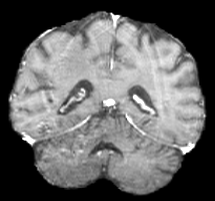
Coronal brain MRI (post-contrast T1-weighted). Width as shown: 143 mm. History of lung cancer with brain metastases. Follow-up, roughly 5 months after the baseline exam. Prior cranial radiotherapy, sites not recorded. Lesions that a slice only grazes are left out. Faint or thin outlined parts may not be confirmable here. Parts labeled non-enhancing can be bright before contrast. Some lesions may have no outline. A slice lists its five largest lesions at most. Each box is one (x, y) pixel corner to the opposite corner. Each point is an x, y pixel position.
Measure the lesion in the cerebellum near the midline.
About 6 × 5 mm.
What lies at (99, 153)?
An enhancing metastasis in the cerebellum near the midline measures 6 × 5 mm.
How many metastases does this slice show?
One: 6 × 5 mm in the cerebellum near the midline.